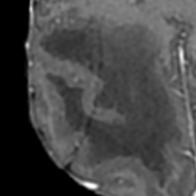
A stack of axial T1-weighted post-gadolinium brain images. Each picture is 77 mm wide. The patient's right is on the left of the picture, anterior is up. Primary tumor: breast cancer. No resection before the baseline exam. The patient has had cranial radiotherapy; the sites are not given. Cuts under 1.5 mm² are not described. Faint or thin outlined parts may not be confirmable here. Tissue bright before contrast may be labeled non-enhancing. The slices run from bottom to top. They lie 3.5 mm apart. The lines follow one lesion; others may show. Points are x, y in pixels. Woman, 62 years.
Slice 1: the lesion has no outline here.
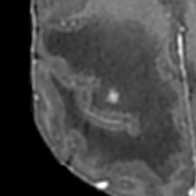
Slice 2: 6 × 6 mm, (112, 96).
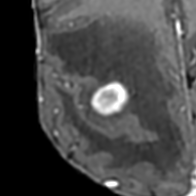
Slice 3: 17 × 14 mm, (110, 99).
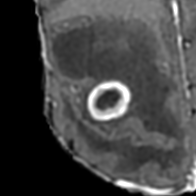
Slice 4: 20 × 17 mm, with a non-enhancing core, (112, 99).
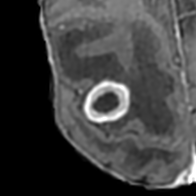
Slice 5: 21 × 17 mm, with a non-enhancing core, (108, 100).
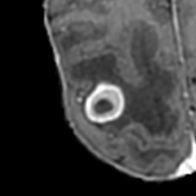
Slice 6: 18 × 16 mm, with a non-enhancing core, (107, 102).
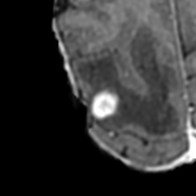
Slice 7: 13 × 11 mm, (105, 102).
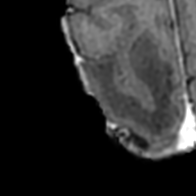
Slice 8: the lesion has no outline here.
Findings: The images show an enhancing mass in the right frontoparietal region. It measures 21 × 17 mm in the axial plane and 22 mm in total height, with a volume of 3.5 mL. About 23% of the lesion does not enhance.